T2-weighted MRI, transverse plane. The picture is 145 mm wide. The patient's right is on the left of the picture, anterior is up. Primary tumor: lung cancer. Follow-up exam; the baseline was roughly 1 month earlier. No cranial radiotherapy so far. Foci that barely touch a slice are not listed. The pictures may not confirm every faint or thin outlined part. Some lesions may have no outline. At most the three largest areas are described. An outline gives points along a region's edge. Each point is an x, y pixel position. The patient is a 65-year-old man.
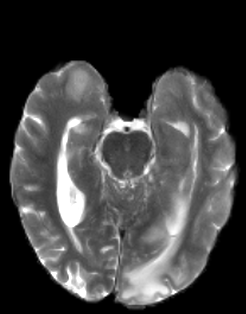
Findings: Bright signal of 52 × 36 mm, edema or treatment change, lies around a 10 × 7 mm lesion in the left parieto-occipital region. Extent of the bright signal: outline 152,229 164,229 172,237 183,235 182,245 172,260 172,265 177,273 186,270 190,278 181,286 174,286 169,278 164,277 163,280 171,289 170,296 164,300 146,305 133,301 125,302 120,298 120,293 127,287 123,278 125,270 156,254 163,246 161,239 147,241 148,232, except outline 148,282 152,282 157,286 154,293 144,293 142,287. A lesion of 10 × 8 mm in the right temporal lobe has surrounding bright signal, in keeping with edema, over 16 × 11 mm. Extent of the bright signal: outline 77,67 86,69 89,76 88,87 82,93 77,91 76,87 82,86 86,82 86,77 83,75 77,75 71,79 72,69.
Impression: Perilesional edema.